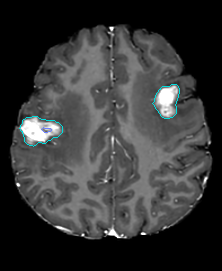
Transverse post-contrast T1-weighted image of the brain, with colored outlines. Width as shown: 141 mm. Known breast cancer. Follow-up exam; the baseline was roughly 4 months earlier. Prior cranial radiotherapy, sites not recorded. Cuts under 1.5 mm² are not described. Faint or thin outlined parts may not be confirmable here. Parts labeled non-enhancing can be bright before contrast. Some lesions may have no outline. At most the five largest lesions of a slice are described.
Cyan: tumor; blue: non-enhancing core.
- Two lesions are outlined on this slice.
- An enhancing mass in the right frontoparietal region measures 27 × 19 mm. A small part of it does not enhance.
- There is a metastasis in the left frontal lobe, measuring 22 × 16 mm.